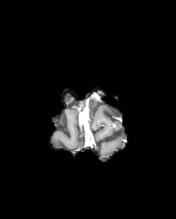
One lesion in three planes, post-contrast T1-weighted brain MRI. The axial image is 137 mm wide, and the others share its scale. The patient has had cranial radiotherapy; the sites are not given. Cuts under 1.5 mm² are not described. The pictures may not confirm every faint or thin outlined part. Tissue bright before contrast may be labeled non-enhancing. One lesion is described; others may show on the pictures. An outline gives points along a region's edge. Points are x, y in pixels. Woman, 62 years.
Axial: 7 × 6 mm, outline 116,121 122,125 122,128 118,124 116,128 113,127 113,124 117,123.
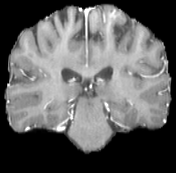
Coronal: 10 × 6 mm in two parts, parts at outline 115,9 116,10 117,10 117,12 116,12 115,13 115,14 116,15 115,17 115,18 111,18 111,13 113,11 113,10 and outline 119,9 121,10 122,10 122,12.
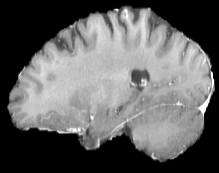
Sagittal: 7 × 6 mm, outline 124,9 127,9 128,10 128,18 123,18 123,15 125,16 126,15 126,14 125,13 123,13 124,11.
Findings: There is a metastasis in the left frontoparietal region. It measures 7 × 6 mm in the axial plane and 7 mm in total height, with a volume of 0.07 mL.